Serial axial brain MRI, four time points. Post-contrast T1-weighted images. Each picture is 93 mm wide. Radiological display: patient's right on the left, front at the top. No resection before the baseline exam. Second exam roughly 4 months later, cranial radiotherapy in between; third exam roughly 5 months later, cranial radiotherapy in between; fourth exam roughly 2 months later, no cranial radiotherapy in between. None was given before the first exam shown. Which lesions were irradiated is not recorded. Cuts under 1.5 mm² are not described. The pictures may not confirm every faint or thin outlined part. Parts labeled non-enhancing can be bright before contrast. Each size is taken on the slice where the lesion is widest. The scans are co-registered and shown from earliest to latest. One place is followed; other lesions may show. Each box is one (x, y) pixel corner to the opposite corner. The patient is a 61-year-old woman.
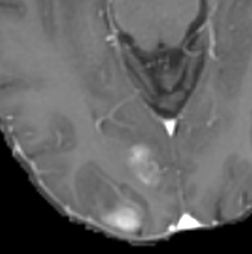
First exam: 22 × 13 mm, 3.5 mL in two parts, parts at box (96, 200) to (142, 237) and box (122, 143) to (161, 189).
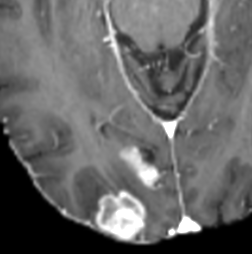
Second exam: 22 × 19 mm, 4.7 mL in two parts, parts at box (96, 189) to (147, 240) and box (117, 145) to (162, 189).
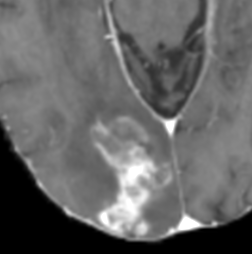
Third exam: 48 × 33 mm, 12 mL, box (90, 117) to (172, 242).
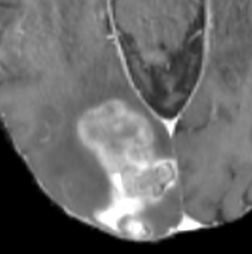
Fourth exam: 54 × 35 mm, 22 mL, box (77, 102) to (179, 238).
Findings: The images follow a metastasis in the right parieto-occipital region. On the second exam, it has a volume of 4.7 mL, previously 3.5 mL. On the third exam, it has a volume of 12 mL, previously 4.7 mL. On the fourth exam, it measures 54 mm, previously 48 mm (volume 12 to 22 mL).